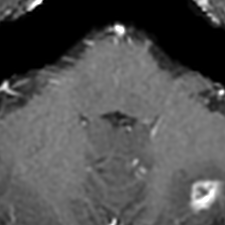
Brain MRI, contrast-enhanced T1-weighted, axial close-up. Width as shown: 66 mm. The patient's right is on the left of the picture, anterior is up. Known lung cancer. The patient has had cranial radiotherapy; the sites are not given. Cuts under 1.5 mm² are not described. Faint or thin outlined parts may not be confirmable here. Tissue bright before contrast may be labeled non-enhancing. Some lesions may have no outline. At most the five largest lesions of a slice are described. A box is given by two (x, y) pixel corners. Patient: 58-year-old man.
Findings: A faint lesion, 3 mm, lies in the left medial cerebellum. In the picture: box (138, 165)-(148, 174). A metastasis, 13 × 9 mm in the part shown, lies in the left cerebellar hemisphere. It is partly non-enhancing. In the picture: box (188, 181)-(224, 212).
Impression: Multiple brain metastases.